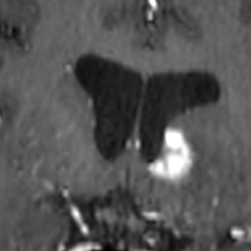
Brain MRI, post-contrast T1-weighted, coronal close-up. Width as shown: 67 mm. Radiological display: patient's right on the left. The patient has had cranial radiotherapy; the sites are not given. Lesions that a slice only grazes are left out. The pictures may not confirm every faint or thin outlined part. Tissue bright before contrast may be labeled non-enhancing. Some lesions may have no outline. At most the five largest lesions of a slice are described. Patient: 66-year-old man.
In the left deep gray matter there is an enhancing lesion, 16 × 12 mm.